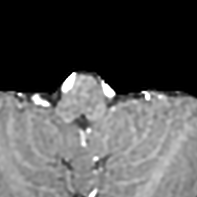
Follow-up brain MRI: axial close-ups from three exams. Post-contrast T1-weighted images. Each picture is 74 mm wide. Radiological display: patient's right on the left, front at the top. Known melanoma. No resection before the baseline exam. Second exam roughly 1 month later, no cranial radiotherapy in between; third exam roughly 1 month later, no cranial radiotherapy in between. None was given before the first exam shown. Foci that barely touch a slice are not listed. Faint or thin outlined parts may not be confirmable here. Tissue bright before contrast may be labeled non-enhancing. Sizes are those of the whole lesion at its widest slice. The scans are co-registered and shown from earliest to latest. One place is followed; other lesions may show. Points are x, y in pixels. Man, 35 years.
First exam: no lesion outlined at this place.
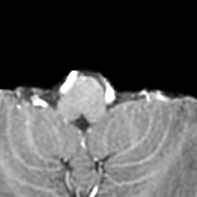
Second exam: no lesion outlined at this place.
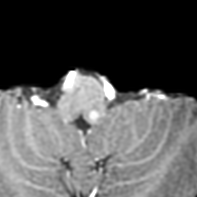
Third exam: 5 × 4 mm, 0.05 mL, (94, 116).
{"lesion": "metastasis in the posterior fossa, near the midline", "second exam": "has no outline yet", "third exam": "is new, measuring 5 mm"}